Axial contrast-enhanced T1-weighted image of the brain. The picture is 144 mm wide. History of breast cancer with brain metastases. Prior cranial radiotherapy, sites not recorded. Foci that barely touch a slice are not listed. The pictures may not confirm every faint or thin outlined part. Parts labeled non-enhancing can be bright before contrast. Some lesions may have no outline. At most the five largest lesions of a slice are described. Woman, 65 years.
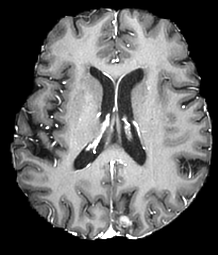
In the left parieto-occipital region there is a lesion, 15 × 11 mm in two parts. It has a part labeled non-enhancing.